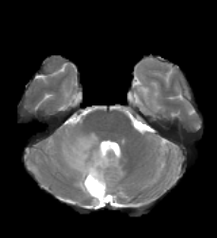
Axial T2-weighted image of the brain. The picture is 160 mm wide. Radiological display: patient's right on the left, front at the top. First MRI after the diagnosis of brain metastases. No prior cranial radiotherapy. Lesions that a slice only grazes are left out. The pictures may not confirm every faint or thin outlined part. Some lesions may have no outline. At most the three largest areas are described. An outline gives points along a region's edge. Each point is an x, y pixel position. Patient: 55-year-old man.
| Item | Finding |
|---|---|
| Edema 1 | 62 × 45 mm in the right cerebellar hemisphere; outline 77,124 87,133 95,133 105,150 114,153 124,165 124,178 117,190 106,195 107,182 102,174 104,163 97,158 92,161 92,169 86,174 83,183 99,199 98,206 83,200 80,192 74,190 73,181 62,172 62,134 |